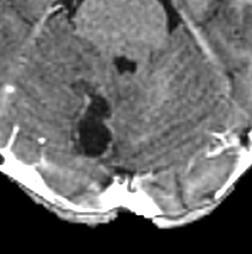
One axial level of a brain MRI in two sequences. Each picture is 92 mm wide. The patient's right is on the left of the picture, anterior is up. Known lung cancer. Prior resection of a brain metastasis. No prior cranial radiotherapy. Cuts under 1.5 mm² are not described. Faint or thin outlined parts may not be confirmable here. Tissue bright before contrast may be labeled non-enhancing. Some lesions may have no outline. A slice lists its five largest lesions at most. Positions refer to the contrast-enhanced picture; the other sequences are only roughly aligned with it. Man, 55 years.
T1-weighted post-gadolinium image.
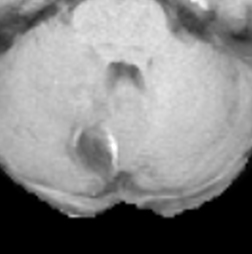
Pre-contrast T1-weighted image.
A resection cavity of 37 × 19 mm lies in the right cerebellar hemisphere.